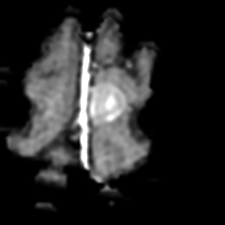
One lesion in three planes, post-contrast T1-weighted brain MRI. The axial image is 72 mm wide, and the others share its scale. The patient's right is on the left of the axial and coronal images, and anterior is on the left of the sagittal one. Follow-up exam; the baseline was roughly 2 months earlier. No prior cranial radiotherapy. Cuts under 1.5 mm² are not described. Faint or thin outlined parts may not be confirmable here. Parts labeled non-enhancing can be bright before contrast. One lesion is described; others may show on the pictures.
Axial: 14 × 12 mm.
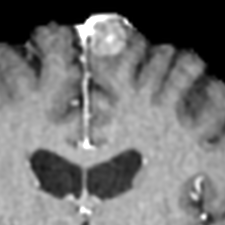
Coronal: 14 × 12 mm.
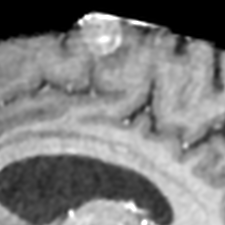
Sagittal: 14 × 13 mm.
Findings: The images show an enhancing lesion in the left frontal lobe. It measures 14 × 12 mm in the axial plane and 13 mm in total height, with a volume of 1.0 mL.